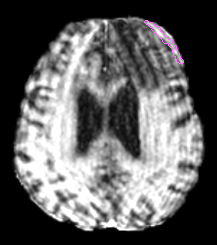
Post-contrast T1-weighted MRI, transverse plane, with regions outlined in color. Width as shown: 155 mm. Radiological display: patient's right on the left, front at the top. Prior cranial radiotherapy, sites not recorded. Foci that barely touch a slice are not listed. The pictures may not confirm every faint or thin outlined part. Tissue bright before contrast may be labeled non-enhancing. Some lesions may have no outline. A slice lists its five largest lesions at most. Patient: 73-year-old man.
Magenta: tumor.
Findings: Over the left frontal region there is a thin, surface-based enhancing metastasis, 40 mm long and up to 4 mm thick.